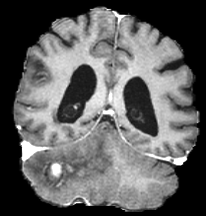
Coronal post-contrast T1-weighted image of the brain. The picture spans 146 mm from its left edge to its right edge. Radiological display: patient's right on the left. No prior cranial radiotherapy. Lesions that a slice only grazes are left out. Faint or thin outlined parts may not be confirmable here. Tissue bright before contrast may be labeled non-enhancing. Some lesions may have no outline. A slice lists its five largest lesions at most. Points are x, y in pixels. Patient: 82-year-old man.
- A resection cavity of 16 × 15 mm lies in the right cerebellar hemisphere. Position: (56, 165).
- In the right cerebellar hemisphere there is enhancing tissue at the cavity margin, 25 × 16 mm in six parts. Location in the picture: largest parts at (51, 177) and (58, 184) and (69, 168).